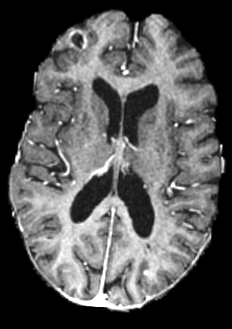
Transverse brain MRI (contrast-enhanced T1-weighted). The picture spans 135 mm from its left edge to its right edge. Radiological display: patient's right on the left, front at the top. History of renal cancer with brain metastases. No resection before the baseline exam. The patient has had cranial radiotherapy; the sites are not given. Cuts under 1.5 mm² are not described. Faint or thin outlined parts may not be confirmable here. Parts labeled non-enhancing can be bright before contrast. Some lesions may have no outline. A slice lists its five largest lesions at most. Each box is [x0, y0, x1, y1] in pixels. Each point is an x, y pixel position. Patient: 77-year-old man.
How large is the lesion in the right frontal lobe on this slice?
About 14 × 12 mm.
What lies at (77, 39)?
In the right frontal lobe there is a ring-enhancing lesion, 14 × 12 mm. It is ring-enhancing.
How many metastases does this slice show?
Two: 14 × 12 mm in the right frontal lobe and 4 mm in the left parieto-occipital region.